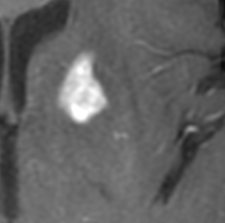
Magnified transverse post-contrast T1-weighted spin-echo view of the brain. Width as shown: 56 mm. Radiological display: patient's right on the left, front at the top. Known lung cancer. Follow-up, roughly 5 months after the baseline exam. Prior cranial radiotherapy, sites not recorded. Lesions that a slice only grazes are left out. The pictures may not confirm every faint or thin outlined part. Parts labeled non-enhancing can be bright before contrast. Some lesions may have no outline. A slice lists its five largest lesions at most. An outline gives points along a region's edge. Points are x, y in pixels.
- A metastasis, 19 × 14 mm, lies in the left deep gray matter. A small part of it does not enhance. Position: outline 86,52 100,59 95,75 111,111 89,128 78,129 56,109 55,99 72,62.